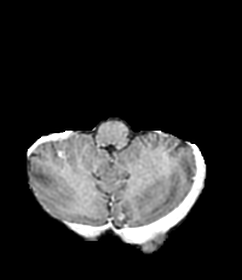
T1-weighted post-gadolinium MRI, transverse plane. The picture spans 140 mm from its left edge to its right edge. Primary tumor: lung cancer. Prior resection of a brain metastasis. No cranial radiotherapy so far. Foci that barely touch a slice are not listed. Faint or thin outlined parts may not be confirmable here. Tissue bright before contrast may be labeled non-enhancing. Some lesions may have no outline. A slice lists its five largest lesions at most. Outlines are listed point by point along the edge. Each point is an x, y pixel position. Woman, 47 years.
This slice shows two metastases. An enhancing nodule in the right cerebellar hemisphere measures 6 × 5 mm. Position: outline (57, 151) (65, 151) (65, 159) (58, 157). There is a metastasis in the cerebellum near the midline, measuring 6 × 5 mm. Location in the picture: outline (120, 212) (125, 214) (127, 219) (125, 218) (123, 220) (117, 220) (117, 215).